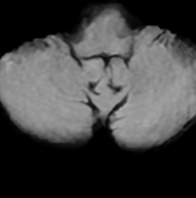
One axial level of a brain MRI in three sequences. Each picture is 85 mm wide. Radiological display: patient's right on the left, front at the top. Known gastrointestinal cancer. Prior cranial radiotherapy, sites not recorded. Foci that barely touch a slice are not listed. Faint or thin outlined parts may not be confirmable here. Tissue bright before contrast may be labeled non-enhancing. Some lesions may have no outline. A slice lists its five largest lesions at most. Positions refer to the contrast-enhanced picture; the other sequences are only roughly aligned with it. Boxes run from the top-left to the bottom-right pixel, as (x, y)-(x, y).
FLAIR image.
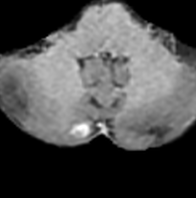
T1-weighted post-gadolinium image.
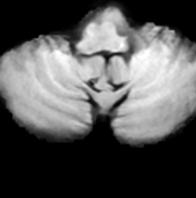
Unenhanced T1-weighted image.
- A metastasis, 12 × 9 mm, lies in the right cerebellar hemisphere. Its center does not enhance. Location in the picture: box (69, 120)-(93, 140).